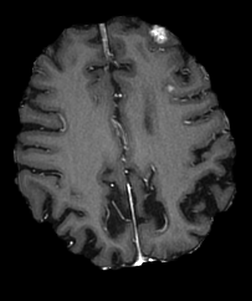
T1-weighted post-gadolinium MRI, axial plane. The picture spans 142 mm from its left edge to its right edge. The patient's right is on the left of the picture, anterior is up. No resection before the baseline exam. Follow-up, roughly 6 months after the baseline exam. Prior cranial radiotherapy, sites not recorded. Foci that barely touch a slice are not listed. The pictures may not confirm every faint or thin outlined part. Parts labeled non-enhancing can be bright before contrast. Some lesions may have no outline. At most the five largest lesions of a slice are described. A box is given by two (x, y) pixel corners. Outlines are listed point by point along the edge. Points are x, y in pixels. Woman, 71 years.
- This slice shows two metastases.
- There is an enhancing metastasis in the left frontal lobe, measuring 11 × 10 mm. Location in the picture: outline (154, 26) (164, 27) (167, 31) (168, 39) (162, 45) (158, 45) (156, 42) (154, 42) (154, 38) (149, 33).
- In the left frontal lobe there is an enhancing nodule, 4 mm. In the picture: box (167, 86)-(174, 92).